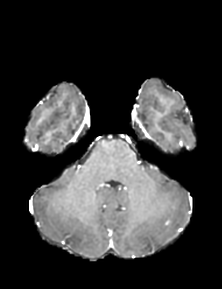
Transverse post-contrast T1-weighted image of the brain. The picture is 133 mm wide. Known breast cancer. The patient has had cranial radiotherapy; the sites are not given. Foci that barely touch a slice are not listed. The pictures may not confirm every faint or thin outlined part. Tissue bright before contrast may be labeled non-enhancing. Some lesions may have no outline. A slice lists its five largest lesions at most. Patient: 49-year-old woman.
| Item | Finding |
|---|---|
| Lesion 1 | enhancing metastasis in the left cerebellar hemisphere, 5 mm |